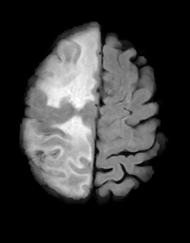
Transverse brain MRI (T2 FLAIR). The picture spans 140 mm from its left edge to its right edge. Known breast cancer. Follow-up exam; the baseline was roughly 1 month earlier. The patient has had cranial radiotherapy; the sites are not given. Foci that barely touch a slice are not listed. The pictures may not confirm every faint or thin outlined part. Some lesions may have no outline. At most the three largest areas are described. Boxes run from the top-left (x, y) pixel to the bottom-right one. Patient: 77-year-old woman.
Edema of 69 × 50 mm surrounds a 30 × 17 mm lesion in the right parietal lobe. Extent of the bright signal: box (25, 115) to (92, 197). Bright signal of 67 × 44 mm, edema or treatment change, lies around a 15 × 13 mm lesion in the right frontal lobe. Extent of the bright signal: box (39, 28) to (99, 109).